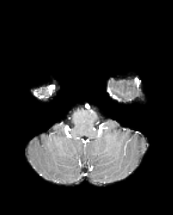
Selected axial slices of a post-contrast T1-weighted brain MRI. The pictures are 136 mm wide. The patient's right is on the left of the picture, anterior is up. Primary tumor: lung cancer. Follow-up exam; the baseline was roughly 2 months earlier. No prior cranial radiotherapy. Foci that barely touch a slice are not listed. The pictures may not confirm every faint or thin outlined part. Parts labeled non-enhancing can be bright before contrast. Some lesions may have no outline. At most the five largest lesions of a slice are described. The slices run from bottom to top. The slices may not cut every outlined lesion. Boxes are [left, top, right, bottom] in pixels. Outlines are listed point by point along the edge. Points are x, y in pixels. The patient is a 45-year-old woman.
Slice 1: No metastasis recorded here.
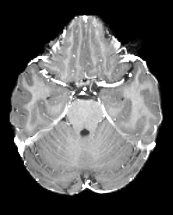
Slice 2: No metastasis is outlined at this level.
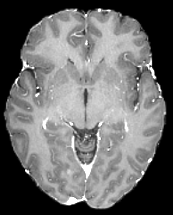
Slice 3: Faint lesion near the tentorium on the right, 5 mm, box [66, 168, 71, 174].
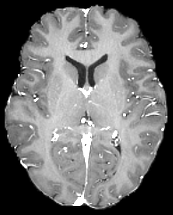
Slice 4: Enhancing metastasis in the left occipital lobe, 3 mm.
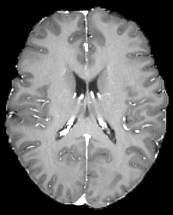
Slice 5: No metastasis recorded here.
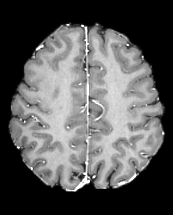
Slice 6: Enhancing metastasis in the right parietal lobe, 6 × 5 mm.
- Three metastases are outlined on this exam, with a total volume of 0.10 mL.
- The largest by volume, 6 × 5 mm, is in the right parietal lobe.